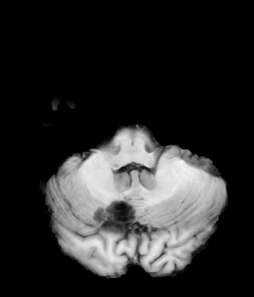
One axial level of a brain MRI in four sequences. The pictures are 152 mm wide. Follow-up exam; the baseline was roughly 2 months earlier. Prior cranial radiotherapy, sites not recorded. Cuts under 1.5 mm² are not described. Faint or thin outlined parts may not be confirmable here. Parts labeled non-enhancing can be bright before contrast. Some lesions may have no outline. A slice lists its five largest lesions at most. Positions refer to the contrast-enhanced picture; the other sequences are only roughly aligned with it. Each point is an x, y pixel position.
Pre-contrast T1-weighted image.
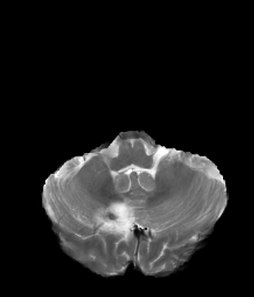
T2-weighted image.
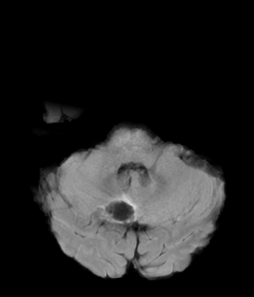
FLAIR image.
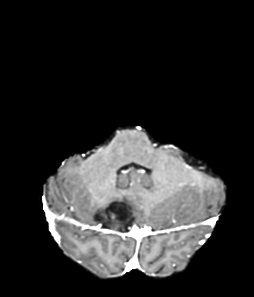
Contrast-enhanced T1-weighted image.
Findings: Postoperative cavity in the right cerebellar hemisphere, 25 × 19 mm. T2/FLAIR-bright signal of 20 × 11 mm, edema or treatment change, borders it. Position: (118, 216). Enhancing tissue at the cavity margin in the right cerebellar hemisphere measures 3 mm. Its enhancement is faint at this level. In the picture: (113, 215).
Impression: Enhancing tissue at the cavity margin in the right cerebellar hemisphere.